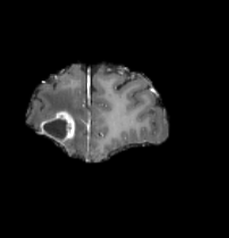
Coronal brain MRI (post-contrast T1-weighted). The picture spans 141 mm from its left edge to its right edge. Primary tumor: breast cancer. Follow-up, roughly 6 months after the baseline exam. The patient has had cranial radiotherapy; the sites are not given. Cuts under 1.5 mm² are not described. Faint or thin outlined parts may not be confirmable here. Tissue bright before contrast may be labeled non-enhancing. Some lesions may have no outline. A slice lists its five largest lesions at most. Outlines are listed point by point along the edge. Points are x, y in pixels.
A centrally non-enhancing metastasis in the right frontal lobe measures 22 × 20 mm. It enhances as a rim around a non-enhancing center. In the picture: outline (57, 111) (68, 111) (76, 125) (74, 137) (65, 143) (55, 141) (40, 131) (42, 121) (53, 117).